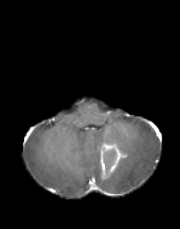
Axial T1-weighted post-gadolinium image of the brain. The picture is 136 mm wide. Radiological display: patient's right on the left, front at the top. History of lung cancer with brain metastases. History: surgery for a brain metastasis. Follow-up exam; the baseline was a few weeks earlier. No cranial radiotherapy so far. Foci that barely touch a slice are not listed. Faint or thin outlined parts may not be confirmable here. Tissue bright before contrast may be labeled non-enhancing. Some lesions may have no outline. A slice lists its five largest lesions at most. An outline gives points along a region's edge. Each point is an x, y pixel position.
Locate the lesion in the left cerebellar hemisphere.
Outline 106,142 107,144 113,144 114,142 118,144 119,149 124,154 127,154 127,158 121,160 118,168 108,180 102,180 101,153 99,152 102,144, leaving out outline 109,150 115,150 116,153 118,154 118,157 116,158 115,164 112,166 108,172 106,171 106,165 103,161 103,155 105,154 106,151.
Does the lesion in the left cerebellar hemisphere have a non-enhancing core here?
No non-enhancing core is outlined in it.
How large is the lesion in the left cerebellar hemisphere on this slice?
About 30 mm long and up to 6 mm thick.